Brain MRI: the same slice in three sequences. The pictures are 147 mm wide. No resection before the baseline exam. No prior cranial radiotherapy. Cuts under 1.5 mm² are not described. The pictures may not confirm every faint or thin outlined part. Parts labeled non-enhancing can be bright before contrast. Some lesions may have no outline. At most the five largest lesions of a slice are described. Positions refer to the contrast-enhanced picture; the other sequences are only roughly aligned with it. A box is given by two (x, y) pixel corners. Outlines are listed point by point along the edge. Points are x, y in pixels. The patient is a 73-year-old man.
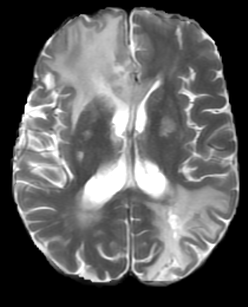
T2-weighted image.
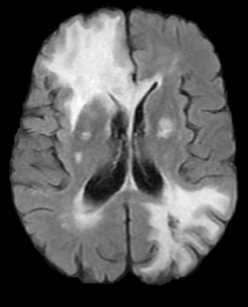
T2 FLAIR image.
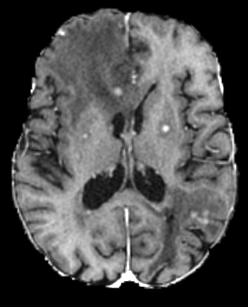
T1-weighted post-gadolinium image.
{"lesion 1": "enhancing nodule in the right frontal lobe, 4 mm, edema 74 × 63 mm; box (58, 29)-(65, 35)", "lesion 2": "lesion in the right deep gray matter, 6 × 4 mm, faint, shared edema; outline (91, 108) (96, 108) (98, 110) (98, 114) (96, 115) (90, 114) (89, 111)", "lesion 3": "enhancing metastasis in the right cerebral hemisphere, 3 mm, shared edema; box (115, 89)-(120, 93)", "lesion 4": "enhancing lesion in the left deep gray matter, 5 mm, edema 12 × 9 mm; box (162, 125)-(169, 132)", "lesion 5": "enhancing metastasis in the left temporoparietal region, 3 mm, edema 69 × 49 mm; box (203, 218)-(208, 223)"}